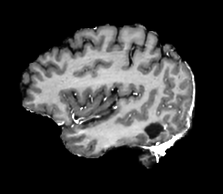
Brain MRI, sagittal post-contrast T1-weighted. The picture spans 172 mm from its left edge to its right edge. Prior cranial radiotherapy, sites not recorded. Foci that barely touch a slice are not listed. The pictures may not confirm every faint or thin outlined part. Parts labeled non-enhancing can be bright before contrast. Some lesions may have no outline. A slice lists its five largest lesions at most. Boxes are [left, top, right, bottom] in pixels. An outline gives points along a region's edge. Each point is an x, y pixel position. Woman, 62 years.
Postoperative cavity in the right temporal lobe, 16 × 13 mm. Position: outline 151,123 162,124 166,131 162,132 156,139 150,139 145,132 145,127. Enhancement along the surgical cavity, 12 × 4 mm in two parts, lies in the right temporal lobe. Location in the picture: parts at box [157, 136, 160, 138] and box [163, 125, 168, 129].